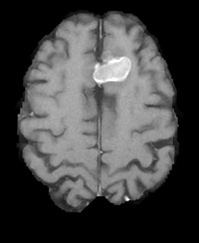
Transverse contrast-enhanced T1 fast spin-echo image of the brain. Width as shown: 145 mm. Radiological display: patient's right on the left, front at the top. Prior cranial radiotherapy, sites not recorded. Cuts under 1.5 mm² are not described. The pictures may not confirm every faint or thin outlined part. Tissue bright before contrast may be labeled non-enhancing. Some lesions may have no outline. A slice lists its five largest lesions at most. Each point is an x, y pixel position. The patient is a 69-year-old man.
In the left frontal lobe there is a metastatic lesion, 31 × 25 mm. It has a part labeled non-enhancing. In the picture: (116, 71).